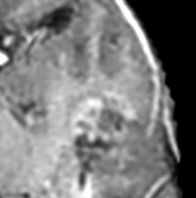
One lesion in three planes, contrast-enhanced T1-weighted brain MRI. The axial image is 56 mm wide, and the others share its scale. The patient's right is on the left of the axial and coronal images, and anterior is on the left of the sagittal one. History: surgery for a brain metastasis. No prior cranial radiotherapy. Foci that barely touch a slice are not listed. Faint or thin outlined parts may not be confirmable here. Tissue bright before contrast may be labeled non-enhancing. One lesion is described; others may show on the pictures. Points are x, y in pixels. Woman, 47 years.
Axial: 19 × 12 mm in three parts, parts at (85, 107) and (110, 94) and (128, 111).
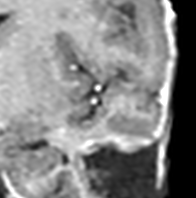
Coronal: 15 mm long and up to 4 mm thick, (87, 146).
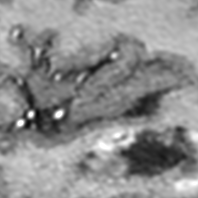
Sagittal: 12 mm long and up to 5 mm thick, (107, 143).
The images show enhancement along the surgical cavity in the left cerebral hemisphere. It extends over 19 mm in the axial plane and 7 mm in height; volume 0.30 mL.